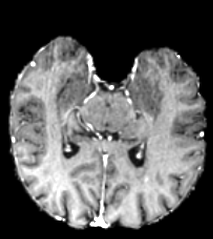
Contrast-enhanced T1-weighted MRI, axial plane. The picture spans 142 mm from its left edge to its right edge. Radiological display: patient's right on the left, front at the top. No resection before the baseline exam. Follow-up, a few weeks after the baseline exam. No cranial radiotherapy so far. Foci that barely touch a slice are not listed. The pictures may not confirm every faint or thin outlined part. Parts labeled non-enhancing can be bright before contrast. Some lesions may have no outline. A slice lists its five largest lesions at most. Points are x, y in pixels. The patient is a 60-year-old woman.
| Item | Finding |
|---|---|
| Lesions on this slice | 2 |
| Lesion 1 | faint lesion in the brainstem, 3 mm; (110, 97) |
| Lesion 2 | enhancing metastasis in the left parietal lobe, 5 mm; (146, 178) |